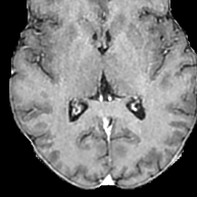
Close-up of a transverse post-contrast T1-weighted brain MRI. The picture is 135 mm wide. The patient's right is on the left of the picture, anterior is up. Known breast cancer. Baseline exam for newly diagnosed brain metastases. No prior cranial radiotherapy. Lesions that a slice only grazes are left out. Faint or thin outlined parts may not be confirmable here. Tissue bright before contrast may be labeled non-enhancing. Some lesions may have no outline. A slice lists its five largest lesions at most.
Findings: Over the right cerebral hemisphere there is a thin, surface-based enhancing metastasis, 95 mm from end to end in four parts. There is a plaque-like enhancing deposit over the left cerebral hemisphere, measuring 42 mm long and up to 4 mm thick.
Impression: Multiple brain metastases.